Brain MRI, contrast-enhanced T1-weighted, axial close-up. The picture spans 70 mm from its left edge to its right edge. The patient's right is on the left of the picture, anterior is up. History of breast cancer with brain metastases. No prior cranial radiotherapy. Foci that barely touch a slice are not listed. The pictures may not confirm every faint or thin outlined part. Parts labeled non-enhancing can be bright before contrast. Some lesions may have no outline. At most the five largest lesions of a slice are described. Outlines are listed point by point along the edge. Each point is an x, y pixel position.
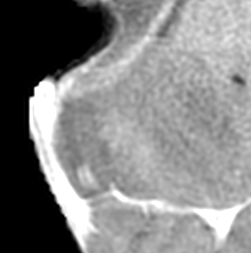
There is a faint lesion near the tentorium on the right, measuring 9 × 5 mm. Position: outline 80,164 88,164 92,168 99,180 99,189 85,189 81,186 77,176.